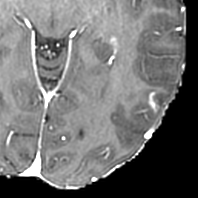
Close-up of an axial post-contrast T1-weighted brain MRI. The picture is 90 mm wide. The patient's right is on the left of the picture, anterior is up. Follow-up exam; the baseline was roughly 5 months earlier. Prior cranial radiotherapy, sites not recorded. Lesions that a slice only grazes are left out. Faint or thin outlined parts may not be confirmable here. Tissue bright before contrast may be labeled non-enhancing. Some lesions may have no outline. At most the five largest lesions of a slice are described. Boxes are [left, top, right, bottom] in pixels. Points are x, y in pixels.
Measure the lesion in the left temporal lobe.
About 10 × 6 mm.
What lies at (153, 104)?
An enhancing lesion in the left temporal lobe measures 10 × 6 mm.